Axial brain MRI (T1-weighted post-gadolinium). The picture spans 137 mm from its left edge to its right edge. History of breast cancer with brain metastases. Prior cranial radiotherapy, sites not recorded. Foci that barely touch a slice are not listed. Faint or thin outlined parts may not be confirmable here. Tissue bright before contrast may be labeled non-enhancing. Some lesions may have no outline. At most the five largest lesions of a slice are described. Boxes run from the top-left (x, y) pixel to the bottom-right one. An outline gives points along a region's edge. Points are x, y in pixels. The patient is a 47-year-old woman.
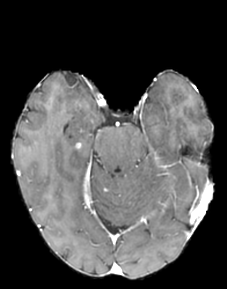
Findings: This slice shows two metastases. A lesion in the right temporal lobe measures 6 × 5 mm. It has a part labeled non-enhancing. Position: outline 77,142 82,143 81,149 74,149 74,144. There is a metastatic lesion in the right medial cerebellum, measuring 4 mm. Position: box (103, 187) to (109, 193).
Impression: Multiple brain metastases.